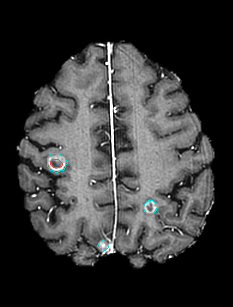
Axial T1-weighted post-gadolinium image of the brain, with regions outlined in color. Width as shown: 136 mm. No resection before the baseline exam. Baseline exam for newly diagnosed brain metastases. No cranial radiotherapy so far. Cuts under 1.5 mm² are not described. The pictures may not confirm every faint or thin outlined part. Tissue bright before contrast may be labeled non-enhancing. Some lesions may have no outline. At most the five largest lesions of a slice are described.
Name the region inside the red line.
The non-enhancing core, 7 × 5 mm.
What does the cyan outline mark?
A metastasis, 12 × 11 mm, lies in the right frontoparietal region. It has a non-enhancing center. There is an enhancing metastasis in the right parieto-occipital region, measuring 6 × 6 mm. There is a metastasis in the left parietal lobe, measuring 8 × 7 mm.